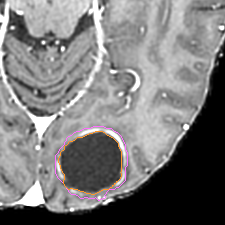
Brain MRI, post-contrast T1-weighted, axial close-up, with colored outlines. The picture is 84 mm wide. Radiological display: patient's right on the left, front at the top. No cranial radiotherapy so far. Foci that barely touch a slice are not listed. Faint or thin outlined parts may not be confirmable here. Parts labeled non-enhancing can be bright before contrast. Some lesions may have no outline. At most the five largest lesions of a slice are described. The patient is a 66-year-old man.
Magenta: tumor; orange: non-enhancing core.
A largely non-enhancing lesion, 29 × 27 mm, lies in the left cerebral hemisphere. It enhances as a rim around a non-enhancing center.